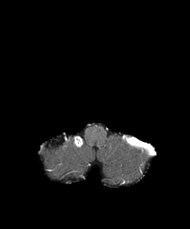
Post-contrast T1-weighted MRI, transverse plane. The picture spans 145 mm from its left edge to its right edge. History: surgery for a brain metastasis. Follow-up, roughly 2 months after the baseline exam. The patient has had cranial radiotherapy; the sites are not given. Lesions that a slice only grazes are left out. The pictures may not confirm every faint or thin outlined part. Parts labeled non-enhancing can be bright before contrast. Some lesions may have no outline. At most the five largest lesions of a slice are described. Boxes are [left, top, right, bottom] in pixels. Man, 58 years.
An enhancing metastasis in the right cerebellar hemisphere measures 10 × 9 mm. In the picture: box [72, 136, 84, 148].